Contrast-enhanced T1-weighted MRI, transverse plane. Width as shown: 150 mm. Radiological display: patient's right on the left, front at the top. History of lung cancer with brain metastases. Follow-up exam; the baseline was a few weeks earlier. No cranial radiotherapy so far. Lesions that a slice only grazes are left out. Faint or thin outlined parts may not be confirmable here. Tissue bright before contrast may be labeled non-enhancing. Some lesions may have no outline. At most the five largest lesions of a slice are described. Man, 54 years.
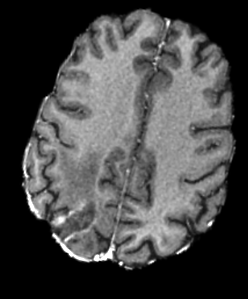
There is a surgical cavity in the right parietal lobe, 29 × 16 mm on this slice. In the right parietal lobe there is enhancement along the surgical cavity, 27 × 23 mm in four parts.